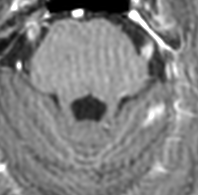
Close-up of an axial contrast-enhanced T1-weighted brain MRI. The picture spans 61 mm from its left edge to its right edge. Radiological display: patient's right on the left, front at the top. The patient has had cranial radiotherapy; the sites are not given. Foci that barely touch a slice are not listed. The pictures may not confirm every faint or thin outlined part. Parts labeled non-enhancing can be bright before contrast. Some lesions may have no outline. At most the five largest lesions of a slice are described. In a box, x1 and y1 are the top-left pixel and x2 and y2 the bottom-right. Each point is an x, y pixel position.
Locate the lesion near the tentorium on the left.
Box x1=142 y1=103 x2=165 y2=129.
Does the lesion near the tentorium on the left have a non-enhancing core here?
No non-enhancing core is outlined in it.
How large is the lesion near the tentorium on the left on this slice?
About 10 × 5 mm.